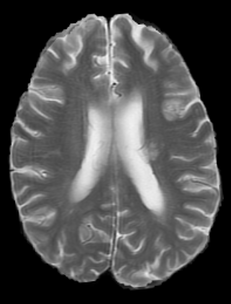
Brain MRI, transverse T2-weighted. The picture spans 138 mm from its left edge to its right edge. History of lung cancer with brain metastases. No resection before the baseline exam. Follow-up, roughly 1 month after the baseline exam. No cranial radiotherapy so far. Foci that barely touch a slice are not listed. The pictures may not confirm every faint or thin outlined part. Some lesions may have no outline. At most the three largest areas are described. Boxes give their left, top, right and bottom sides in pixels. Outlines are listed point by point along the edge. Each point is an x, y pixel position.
An area of bright signal 12 × 9 mm across, in keeping with edema, touches no outlined lesion on this slice. Extent of the bright signal: box left=146, top=142, right=159, bottom=161. Bright signal of 14 × 8 mm, in keeping with edema, borders a 13 × 8 mm lesion in the left frontal lobe. Extent of the bright signal: outline (169, 98) (172, 98) (172, 102) (168, 102) (167, 103) (168, 107) (174, 110) (177, 114) (176, 119) (173, 121) (170, 121) (172, 117) (167, 114) (165, 110) (163, 112) (164, 104) (166, 101) (169, 99). A further patch of bright signal, 7 × 4 mm, borders the same lesion. Extent of the bright signal: box left=173, top=97, right=184, bottom=104.